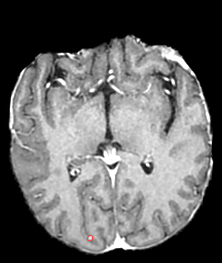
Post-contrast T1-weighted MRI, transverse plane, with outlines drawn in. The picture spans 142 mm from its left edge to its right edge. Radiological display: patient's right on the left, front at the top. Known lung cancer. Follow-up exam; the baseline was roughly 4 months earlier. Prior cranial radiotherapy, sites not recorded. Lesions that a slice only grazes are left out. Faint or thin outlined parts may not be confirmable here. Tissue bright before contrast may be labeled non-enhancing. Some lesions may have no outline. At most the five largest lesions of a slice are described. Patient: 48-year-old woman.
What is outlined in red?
There is a poorly enhancing lesion in the right parieto-occipital region, measuring 3 mm.